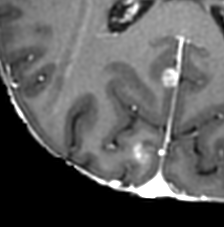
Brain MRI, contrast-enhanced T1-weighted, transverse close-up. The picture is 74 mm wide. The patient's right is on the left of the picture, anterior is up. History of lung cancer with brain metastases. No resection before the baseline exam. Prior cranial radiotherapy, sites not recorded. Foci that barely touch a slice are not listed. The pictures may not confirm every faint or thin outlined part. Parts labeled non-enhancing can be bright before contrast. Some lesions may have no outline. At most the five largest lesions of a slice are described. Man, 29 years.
Findings: In the right parieto-occipital region there is an enhancing nodule, 8 × 7 mm. An enhancing metastasis in the paramedian parietal region measures 7 × 7 mm.
Impression: Multiple brain metastases.